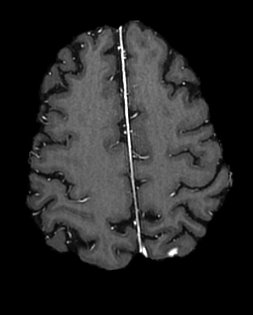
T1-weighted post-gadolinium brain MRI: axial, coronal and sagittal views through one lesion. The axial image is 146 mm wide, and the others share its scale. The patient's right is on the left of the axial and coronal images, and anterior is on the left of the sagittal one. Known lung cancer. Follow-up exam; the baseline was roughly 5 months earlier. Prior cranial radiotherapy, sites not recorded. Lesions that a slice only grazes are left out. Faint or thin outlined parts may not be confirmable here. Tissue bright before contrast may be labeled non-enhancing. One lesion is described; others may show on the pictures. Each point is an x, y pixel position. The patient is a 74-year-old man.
Axial: 8 × 5 mm, (174, 251).
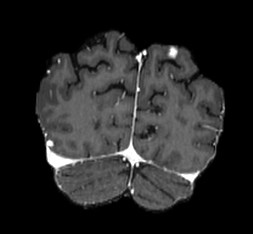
Coronal: 8 × 7 mm, (173, 51).
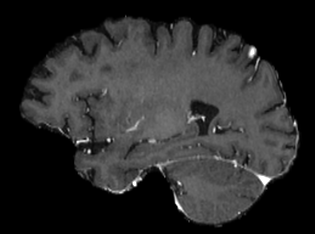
Sagittal: 8 × 6 mm, (252, 51).
Findings: The images show a metastasis in the left parietal lobe. It measures 8 × 5 mm in the axial plane and 8 mm in total height, with a volume of 0.14 mL.